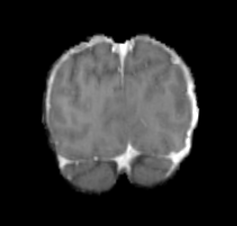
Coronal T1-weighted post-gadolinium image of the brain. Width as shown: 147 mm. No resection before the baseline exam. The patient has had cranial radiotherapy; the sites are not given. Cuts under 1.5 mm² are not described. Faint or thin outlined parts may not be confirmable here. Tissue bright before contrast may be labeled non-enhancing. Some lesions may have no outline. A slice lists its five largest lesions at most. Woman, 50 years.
This slice shows two metastases. Over the right parieto-occipital region there is a thin, surface-based enhancing metastasis, 60 × 19 mm. A thin, surface-based enhancing metastasis, 72 mm long and up to 6 mm thick, lies over the left cerebral hemisphere.